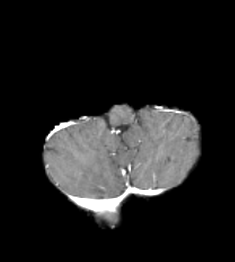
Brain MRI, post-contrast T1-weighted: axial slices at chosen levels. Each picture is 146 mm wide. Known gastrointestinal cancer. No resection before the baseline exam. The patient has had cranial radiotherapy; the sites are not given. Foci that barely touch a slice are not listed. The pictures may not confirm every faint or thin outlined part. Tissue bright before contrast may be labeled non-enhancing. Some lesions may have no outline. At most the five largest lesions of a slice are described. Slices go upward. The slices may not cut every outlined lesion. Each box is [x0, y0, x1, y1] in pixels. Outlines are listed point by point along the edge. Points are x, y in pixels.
Slice 1: No metastasis recorded here.
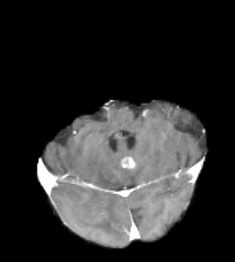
Slice 2: Ring-enhancing metastasis in the cerebellum near the midline, 12 × 10 mm, outline 124,157 134,158 135,163 138,165 138,168 134,171 130,169 123,171 123,169 121,168 121,158.
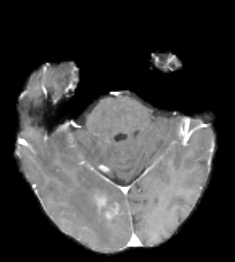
Slice 3: Enhancing lesion in the right parieto-occipital region, 25 × 15 mm, outline 97,194 98,197 99,197 101,194 106,194 108,195 108,201 110,203 114,203 115,200 120,204 120,218 123,219 123,224 119,228 106,228 108,222 100,214 98,214 96,211 96,205 92,202 93,196; enhancing lesion near the tentorium on the right, 8 × 5 mm, outline 100,165 106,165 108,166 109,172 108,173 105,173 101,171 100,169 98,169 97,168 97,166 99,166.
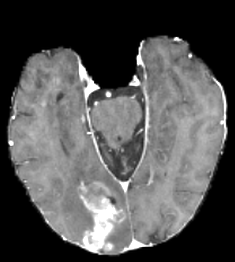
Slice 4: Enhancing mass in the right parieto-occipital region, 48 × 33 mm, outline 93,180 101,180 109,187 113,192 112,201 118,207 122,207 126,213 126,219 116,226 108,237 108,240 115,245 111,253 105,253 102,248 95,253 82,247 82,234 92,229 93,218 83,206 78,187 82,181 90,183.
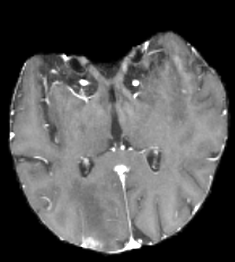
Slice 5: Enhancing metastasis in the right parieto-occipital region, 11 × 7 mm, outline 87,237 93,237 96,239 100,244 100,247 90,248 84,245 83,241.
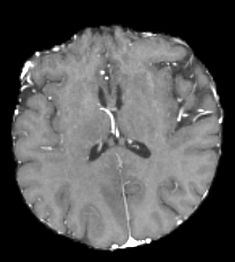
Slice 6: No metastasis recorded here.
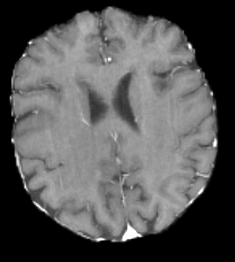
Slice 7: No lesion marked on this slice.
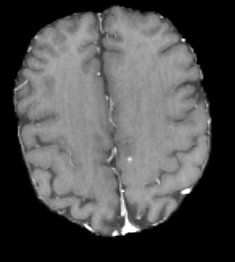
Slice 8: Enhancing metastasis in the left cerebral hemisphere, 4 mm, box [127, 157, 132, 162].
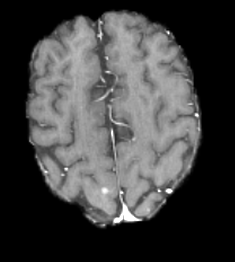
Slice 9: Enhancing lesion in the right frontoparietal region, 6 × 5 mm, outline 102,187 108,188 108,194 101,193; enhancing nodule in the left frontoparietal region, 3 mm, box [147, 207, 150, 211].
- The exam shows six outlined metastases, 12 mL in all.
- The largest by volume, 48 × 33 mm, is in the right parieto-occipital region.